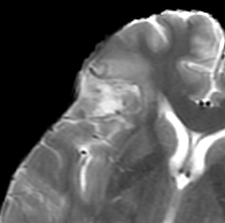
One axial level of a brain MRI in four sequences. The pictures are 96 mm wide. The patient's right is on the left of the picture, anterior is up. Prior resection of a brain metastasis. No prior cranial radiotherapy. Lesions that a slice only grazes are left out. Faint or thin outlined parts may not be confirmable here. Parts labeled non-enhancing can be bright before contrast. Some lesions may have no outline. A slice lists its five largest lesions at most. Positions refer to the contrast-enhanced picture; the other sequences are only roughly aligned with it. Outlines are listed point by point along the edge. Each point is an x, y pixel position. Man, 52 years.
T2-weighted image.
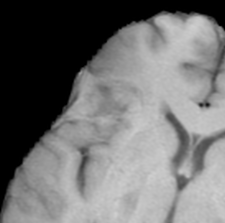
Pre-contrast T1-weighted image.
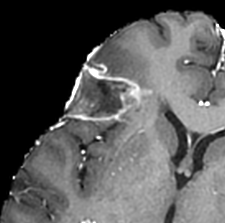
T1-weighted post-gadolinium image.
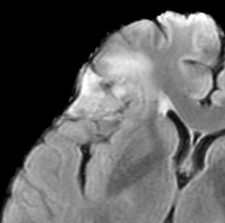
T2 FLAIR image.
{"cavity": "in the right frontal lobe, 22 × 21 mm; outline (84, 72) (98, 80) (126, 84) (127, 92) (120, 95) (122, 109) (113, 115) (91, 117) (89, 110) (94, 104) (89, 105) (83, 101) (77, 103) (80, 78)", "lesion 1": "enhancing tissue at the cavity margin in the right fronto-insular region, 35 × 26 mm, edema 37 × 23 mm beside it; outline (97, 64) (105, 64) (113, 77) (128, 77) (137, 81) (149, 92) (141, 105) (134, 107) (133, 113) (128, 113) (122, 117) (121, 122) (117, 120) (95, 122) (70, 118) (70, 115) (80, 114) (77, 104) (81, 100) (95, 104) (89, 111) (91, 116) (112, 115) (121, 109) (120, 94) (126, 92) (126, 85) (120, 82) (99, 81) (92, 77) (87, 69) (95, 69)"}